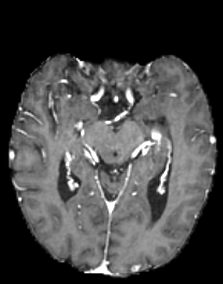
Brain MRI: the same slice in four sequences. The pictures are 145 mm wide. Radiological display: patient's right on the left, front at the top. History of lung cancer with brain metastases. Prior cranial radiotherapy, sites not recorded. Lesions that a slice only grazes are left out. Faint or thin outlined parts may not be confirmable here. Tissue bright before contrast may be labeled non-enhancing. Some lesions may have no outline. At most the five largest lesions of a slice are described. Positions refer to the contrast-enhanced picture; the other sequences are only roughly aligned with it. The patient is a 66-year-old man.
Contrast-enhanced T1-weighted image.
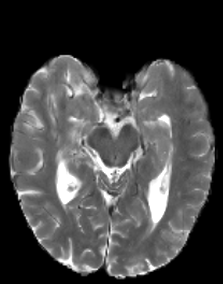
T2-weighted image.
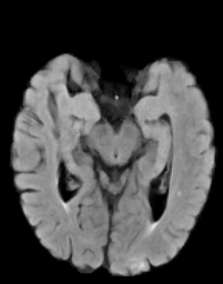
FLAIR image.
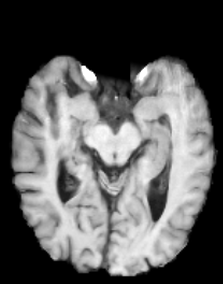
Unenhanced T1-weighted image.
An enhancing metastasis in the left occipital lobe measures 8 × 6 mm. Bright T2/FLAIR signal (edema or treatment change) of 10 × 8 mm surrounds it.